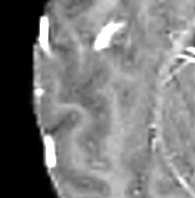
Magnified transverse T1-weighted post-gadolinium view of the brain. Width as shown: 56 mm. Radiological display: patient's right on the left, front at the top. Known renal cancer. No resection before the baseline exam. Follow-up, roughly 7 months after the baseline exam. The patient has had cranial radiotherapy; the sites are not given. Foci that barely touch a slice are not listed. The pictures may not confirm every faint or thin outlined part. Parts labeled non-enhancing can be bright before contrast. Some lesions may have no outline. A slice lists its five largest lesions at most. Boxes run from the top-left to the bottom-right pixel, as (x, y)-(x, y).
{"lesion 1": "thin, surface-based enhancing metastasis over the right temporal region, 20 mm long and up to 3 mm thick, faint; box (33, 43)-(43, 114)"}